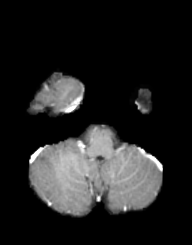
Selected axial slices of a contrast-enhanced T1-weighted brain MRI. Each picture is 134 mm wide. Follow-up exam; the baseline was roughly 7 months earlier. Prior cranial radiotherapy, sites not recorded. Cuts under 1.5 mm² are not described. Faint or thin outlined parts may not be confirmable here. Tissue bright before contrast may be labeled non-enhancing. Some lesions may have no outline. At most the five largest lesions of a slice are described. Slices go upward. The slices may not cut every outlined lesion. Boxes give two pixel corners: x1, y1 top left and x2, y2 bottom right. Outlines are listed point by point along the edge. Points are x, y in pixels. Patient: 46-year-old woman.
Slice 1: No lesion marked on this slice.
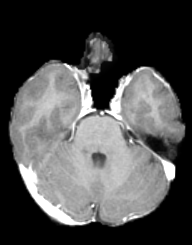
Slice 2: No metastasis recorded here.
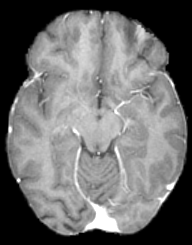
Slice 3: No metastasis is outlined at this level.
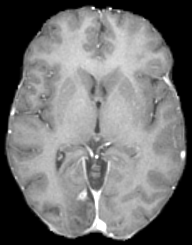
Slice 4: Enhancement along the surgical cavity in the right occipital lobe, 9 × 6 mm; surgical cavity in the paramedian parieto-occipital region, 12 × 5 mm.
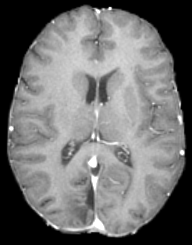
Slice 5: Surgical cavity in the paramedian parieto-occipital region, 17 × 7 mm.
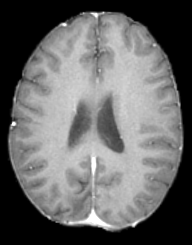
Slice 6: No metastasis recorded here.
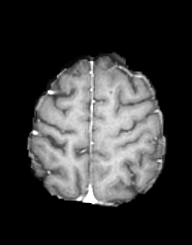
Slice 7: No metastasis recorded here.
- Surgical cavity in the paramedian parieto-occipital region, 17 × 7 mm, with 0.16 mL of enhancing tissue at its margin.